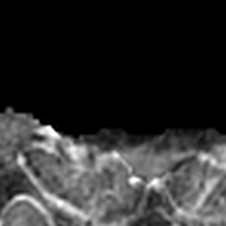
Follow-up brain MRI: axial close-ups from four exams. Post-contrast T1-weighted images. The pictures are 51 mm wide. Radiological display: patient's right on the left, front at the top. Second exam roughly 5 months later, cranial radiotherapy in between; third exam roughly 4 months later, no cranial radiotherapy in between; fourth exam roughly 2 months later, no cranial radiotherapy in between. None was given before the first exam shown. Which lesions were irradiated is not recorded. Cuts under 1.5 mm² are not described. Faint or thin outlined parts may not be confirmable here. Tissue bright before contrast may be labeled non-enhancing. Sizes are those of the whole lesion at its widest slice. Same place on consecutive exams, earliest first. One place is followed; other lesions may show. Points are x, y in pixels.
First exam: 18 mm across, 0.32 mL, faint, (150, 159).
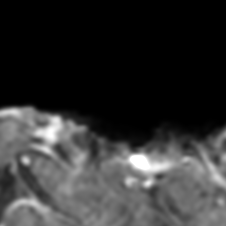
Second exam: 15 mm across, 0.21 mL, (148, 166).
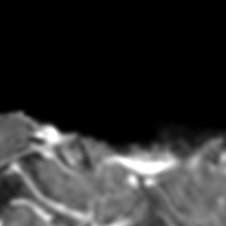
Third exam: 19 mm across, 0.24 mL, (143, 164).
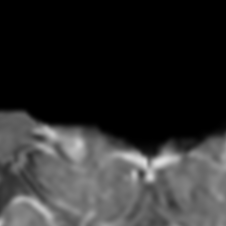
Fourth exam: 16 mm across, 0.15 mL, (127, 156).
{"lesion": "thin, surface-based enhancing metastasis over the paramedian frontal region", "second exam": "measures 15 mm against 18 mm before (volume 0.32 to 0.21 mL)", "third exam": "measures 19 mm, previously 15 mm (volume 0.21 to 0.24 mL)", "fourth exam": "measures 16 mm, previously 19 mm (volume 0.24 to 0.15 mL)"}